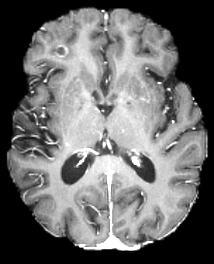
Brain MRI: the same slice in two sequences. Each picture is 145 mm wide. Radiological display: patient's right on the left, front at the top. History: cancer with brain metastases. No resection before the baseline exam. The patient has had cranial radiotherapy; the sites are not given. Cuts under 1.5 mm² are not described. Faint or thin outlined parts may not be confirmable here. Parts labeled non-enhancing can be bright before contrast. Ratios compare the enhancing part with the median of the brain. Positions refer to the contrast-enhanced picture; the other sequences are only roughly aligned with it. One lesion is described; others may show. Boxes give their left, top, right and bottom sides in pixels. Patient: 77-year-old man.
Post-contrast T1-weighted image.
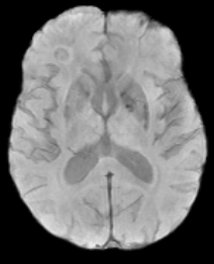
Susceptibility-weighted image.
- A centrally non-enhancing metastasis in the right frontal lobe measures 11 × 10 mm. A rim of enhancement surrounds a non-enhancing core. In the picture: box left=56, top=44, right=69, bottom=58.
- There is no marked susceptibility signal loss in it.